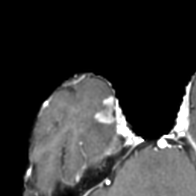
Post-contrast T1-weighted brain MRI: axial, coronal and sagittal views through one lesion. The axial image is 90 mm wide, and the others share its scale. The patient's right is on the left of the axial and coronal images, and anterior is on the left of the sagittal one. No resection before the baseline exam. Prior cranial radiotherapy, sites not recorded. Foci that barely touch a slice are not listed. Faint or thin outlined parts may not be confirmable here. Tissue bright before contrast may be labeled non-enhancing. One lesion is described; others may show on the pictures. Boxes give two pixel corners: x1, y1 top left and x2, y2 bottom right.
Axial: 14 × 9 mm, box x1=94 y1=95 x2=114 y2=124.
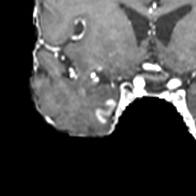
Coronal: 13 mm long and up to 5 mm thick, box x1=95 y1=98 x2=117 y2=124.
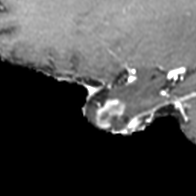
Sagittal: 16 × 11 mm, box x1=95 y1=98 x2=126 y2=129.
The images show a plaque-like enhancing deposit over the right temporal region. It extends over 14 mm in the axial plane and 14 mm in height; volume 0.50 mL.